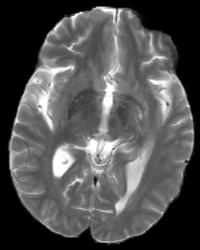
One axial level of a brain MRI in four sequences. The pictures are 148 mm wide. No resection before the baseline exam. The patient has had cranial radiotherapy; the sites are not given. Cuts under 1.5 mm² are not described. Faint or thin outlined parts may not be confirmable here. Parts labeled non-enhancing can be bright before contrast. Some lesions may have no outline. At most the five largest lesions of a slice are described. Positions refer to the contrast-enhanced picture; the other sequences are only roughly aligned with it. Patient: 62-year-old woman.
T2-weighted image.
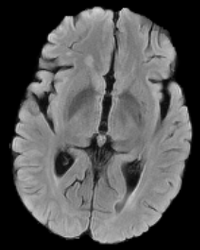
T2 FLAIR image.
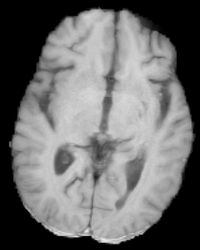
Pre-contrast T1-weighted image.
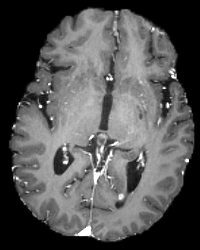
T1-weighted post-gadolinium image.
- There is an enhancing nodule in the left occipital lobe, measuring 6 × 5 mm.